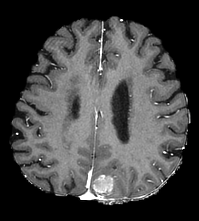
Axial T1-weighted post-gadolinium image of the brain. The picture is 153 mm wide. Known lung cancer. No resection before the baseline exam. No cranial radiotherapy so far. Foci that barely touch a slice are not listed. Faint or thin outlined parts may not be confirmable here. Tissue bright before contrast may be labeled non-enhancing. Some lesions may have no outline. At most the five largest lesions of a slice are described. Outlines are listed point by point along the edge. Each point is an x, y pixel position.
An enhancing metastasis in the left parieto-occipital region measures 19 × 18 mm. Position: outline (101, 174) (110, 175) (116, 181) (113, 192) (103, 195) (105, 198) (99, 198) (93, 191) (93, 180).